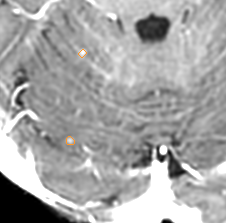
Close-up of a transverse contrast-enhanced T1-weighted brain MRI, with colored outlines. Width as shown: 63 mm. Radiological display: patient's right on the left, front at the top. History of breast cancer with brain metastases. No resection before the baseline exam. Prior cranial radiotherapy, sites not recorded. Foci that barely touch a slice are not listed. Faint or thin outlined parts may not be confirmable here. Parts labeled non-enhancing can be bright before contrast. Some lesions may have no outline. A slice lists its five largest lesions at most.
Orange: tumor.
An enhancing nodule, 2 mm, lies near the tentorium on the right. An enhancing metastasis, 2 mm, lies in the right posterior fossa.